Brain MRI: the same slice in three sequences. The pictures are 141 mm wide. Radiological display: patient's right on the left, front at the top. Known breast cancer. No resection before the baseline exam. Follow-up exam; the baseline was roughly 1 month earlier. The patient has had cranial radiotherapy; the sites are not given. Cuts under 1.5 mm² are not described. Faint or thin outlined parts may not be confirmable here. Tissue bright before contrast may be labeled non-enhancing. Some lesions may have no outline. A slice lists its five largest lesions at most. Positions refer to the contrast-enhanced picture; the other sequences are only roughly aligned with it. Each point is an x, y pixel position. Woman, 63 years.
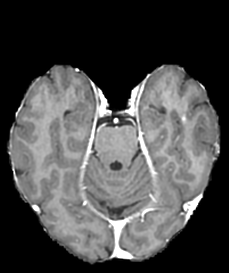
T1-weighted post-gadolinium image.
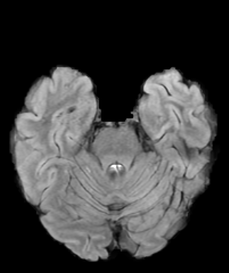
T2 FLAIR image.
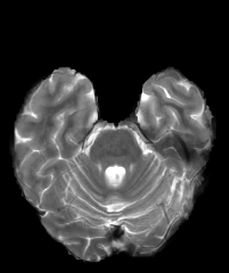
T2-weighted image.
- There is a metastasis in the left temporal lobe, measuring 6 × 4 mm. In the picture: (183, 118).